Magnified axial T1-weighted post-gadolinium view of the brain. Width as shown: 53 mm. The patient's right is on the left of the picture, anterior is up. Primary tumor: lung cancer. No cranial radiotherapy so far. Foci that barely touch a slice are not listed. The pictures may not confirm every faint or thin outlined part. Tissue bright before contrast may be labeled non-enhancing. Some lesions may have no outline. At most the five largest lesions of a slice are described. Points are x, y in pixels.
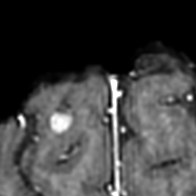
Findings: A metastasis, 7 × 6 mm, lies in the right frontal lobe. Location in the picture: (59, 122).
Impression: Metastasis in the right frontal lobe.